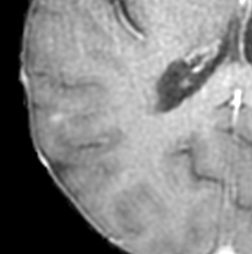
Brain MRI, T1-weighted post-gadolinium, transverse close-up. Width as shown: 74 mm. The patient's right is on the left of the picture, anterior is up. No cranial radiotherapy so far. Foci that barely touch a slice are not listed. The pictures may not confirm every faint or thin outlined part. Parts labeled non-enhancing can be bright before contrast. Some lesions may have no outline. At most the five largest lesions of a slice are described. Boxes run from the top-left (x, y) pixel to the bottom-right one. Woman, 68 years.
{"lesion 1": "metastasis in the right temporoparietal region, 3 mm; box (52, 112) to (63, 121)"}